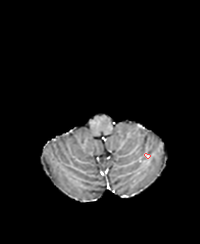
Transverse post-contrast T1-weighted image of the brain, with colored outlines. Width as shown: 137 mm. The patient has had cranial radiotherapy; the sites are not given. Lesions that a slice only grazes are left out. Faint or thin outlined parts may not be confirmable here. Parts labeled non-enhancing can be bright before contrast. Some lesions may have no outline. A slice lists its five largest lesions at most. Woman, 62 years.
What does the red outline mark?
There is an enhancing lesion in the left cerebellar hemisphere, measuring 4 mm.